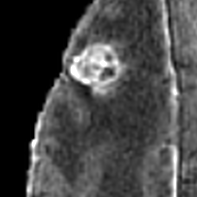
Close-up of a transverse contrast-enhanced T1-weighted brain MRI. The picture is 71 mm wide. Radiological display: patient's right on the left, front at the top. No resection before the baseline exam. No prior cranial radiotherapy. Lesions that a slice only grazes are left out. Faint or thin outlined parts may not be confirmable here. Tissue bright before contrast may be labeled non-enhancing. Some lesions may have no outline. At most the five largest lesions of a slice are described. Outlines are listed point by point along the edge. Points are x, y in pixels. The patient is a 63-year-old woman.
- In the right frontal lobe there is an enhancing mass, 22 × 20 mm. It enhances as a rim around a non-enhancing center. Location in the picture: outline (94, 42) (111, 44) (126, 65) (111, 99) (98, 99) (67, 72) (73, 57).